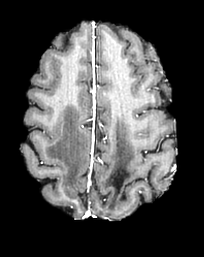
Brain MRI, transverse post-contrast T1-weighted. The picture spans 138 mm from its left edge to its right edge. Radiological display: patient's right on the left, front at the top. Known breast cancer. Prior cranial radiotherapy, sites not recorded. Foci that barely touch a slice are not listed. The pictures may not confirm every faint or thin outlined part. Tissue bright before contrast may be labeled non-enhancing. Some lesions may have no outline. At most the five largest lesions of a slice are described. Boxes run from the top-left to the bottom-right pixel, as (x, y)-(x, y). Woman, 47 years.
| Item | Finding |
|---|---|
| Lesion 1 | enhancing metastasis in the paramedian frontal region, 4 mm; box (103, 92)-(106, 97) |